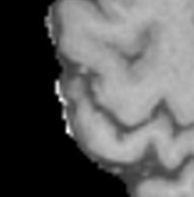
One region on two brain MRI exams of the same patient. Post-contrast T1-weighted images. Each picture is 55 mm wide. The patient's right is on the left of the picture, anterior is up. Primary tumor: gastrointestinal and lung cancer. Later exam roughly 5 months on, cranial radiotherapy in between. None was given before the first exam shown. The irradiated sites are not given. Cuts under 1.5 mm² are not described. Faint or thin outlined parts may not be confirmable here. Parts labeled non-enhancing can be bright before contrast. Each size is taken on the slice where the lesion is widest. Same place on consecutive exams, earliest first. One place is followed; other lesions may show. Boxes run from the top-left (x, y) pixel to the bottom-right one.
First exam: no lesion outlined at this place.
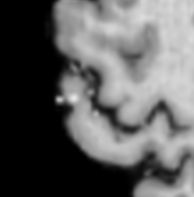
Second exam: 4 mm, 0.02 mL, box (66, 93) to (76, 106).
- Target: a lesion in the right parietal lobe.
- On the second exam, it has newly appeared (4 mm).